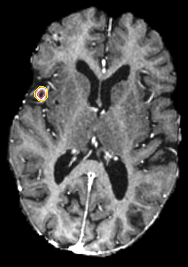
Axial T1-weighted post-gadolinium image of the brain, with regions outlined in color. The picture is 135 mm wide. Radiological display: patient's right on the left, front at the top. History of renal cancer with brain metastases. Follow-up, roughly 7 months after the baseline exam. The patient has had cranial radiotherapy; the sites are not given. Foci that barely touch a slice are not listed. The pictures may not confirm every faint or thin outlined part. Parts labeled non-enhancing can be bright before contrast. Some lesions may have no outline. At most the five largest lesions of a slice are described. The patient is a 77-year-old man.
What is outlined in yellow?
An enhancing metastasis in the right fronto-insular region measures 10 × 10 mm. A non-enhancing core lies within it.
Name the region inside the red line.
The non-enhancing core, 5 × 5 mm.